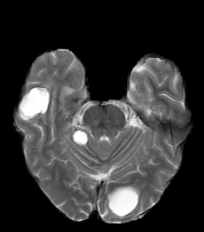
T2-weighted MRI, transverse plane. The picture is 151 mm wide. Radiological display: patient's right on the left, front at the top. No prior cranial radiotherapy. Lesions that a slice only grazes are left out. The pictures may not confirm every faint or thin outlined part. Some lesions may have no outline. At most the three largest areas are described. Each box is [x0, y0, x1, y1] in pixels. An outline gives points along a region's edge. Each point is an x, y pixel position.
Findings: Bright signal of 28 × 15 mm, in keeping with edema, borders a 28 × 25 mm lesion in the left cerebral hemisphere. Extent of the bright signal: outline 135,182 144,182 146,184 146,187 141,193 141,197 147,208 140,215 134,215 129,217 139,206 141,202 139,192 134,186. A further patch of bright signal, 24 × 12 mm, borders the same lesion. Extent of the bright signal: outline 108,193 108,195 109,197 107,199 107,201 108,202 108,205 113,211 113,214 114,215 116,215 118,217 119,217 120,216 124,217 127,216 127,219 126,219 122,222 115,222 113,221 110,217 110,216 108,215 108,211 106,208 106,200 105,199 105,195. Bright signal of 9 × 8 mm, in keeping with edema, borders a 31 × 21 mm lesion in the right temporal lobe. Extent of the bright signal: box [45, 77, 55, 89].
Impression: Perilesional edema.